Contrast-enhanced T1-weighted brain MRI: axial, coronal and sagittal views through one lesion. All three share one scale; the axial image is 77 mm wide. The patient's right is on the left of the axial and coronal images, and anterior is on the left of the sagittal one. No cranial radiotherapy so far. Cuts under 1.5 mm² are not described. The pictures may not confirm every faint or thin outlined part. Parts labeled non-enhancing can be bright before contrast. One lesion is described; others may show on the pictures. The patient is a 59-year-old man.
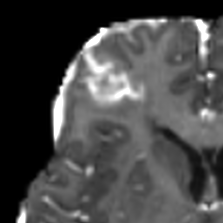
Axial: 26 mm long and up to 7 mm thick.
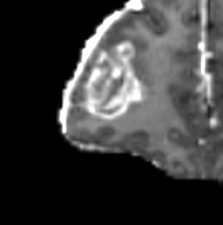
Coronal: 30 mm long and up to 5 mm thick.
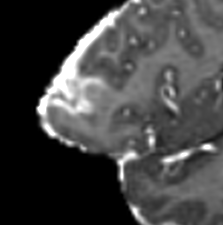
Sagittal: 19 × 17 mm.
The images show enhancing tissue at the cavity margin in the right frontal lobe. It extends over 26 mm in the axial plane and 28 mm in height; volume 2.5 mL.